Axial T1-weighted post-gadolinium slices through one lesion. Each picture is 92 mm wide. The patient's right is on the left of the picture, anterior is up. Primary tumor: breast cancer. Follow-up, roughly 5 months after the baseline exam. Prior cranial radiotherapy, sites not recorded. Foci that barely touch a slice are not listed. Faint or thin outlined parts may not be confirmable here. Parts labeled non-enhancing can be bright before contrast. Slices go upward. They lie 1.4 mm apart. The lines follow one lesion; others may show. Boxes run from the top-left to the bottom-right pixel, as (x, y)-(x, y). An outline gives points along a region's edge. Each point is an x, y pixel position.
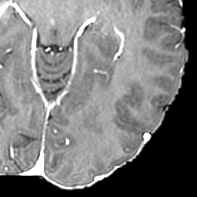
Slice 1: the lesion has no outline here.
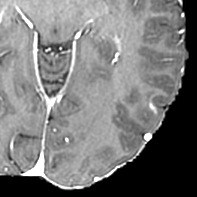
Slice 2: 6 × 4 mm, outline (148, 102) (154, 102) (157, 106) (156, 114) (148, 107).
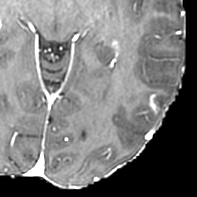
Slice 3: 10 × 5 mm, outline (152, 94) (157, 94) (154, 101) (160, 108) (158, 114) (151, 110) (148, 104).
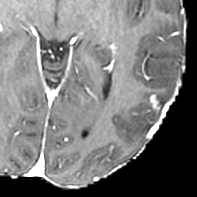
Slice 4: 8 × 5 mm, outline (154, 94) (160, 100) (160, 111) (156, 111) (150, 102) (150, 96).
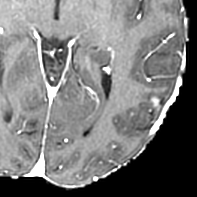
Slice 5: 7 × 4 mm, outline (153, 95) (161, 99) (159, 111) (150, 101).
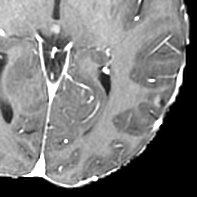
Slice 6: 6 × 3 mm, outline (156, 96) (160, 97) (159, 108) (154, 106) (154, 98).
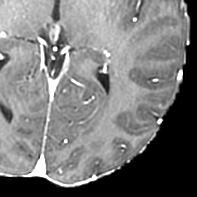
Slice 7: 3 mm, faint, box (159, 104)-(165, 110).
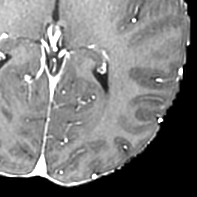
Slice 8: 3 mm, box (160, 105)-(165, 109).
Findings: There is a metastasis in the left temporal lobe. Overall size: 10 × 5 mm axially, 10 mm craniocaudally; volume 0.15 mL.